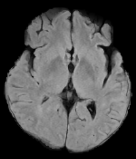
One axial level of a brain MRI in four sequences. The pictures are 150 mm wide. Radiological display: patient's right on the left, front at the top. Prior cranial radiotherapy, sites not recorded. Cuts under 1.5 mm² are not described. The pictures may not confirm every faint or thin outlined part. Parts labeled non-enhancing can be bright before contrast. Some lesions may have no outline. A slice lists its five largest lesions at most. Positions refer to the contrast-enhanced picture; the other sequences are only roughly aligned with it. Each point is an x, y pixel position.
FLAIR image.
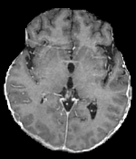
Contrast-enhanced T1-weighted image.
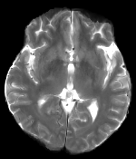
T2-weighted image.
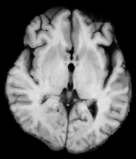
Unenhanced T1-weighted image.
On both sides of the midline there is a thin, surface-based enhancing metastasis, 143 mm from end to end in five parts. In the picture: largest parts at (38, 139) and (118, 125) and (124, 66).